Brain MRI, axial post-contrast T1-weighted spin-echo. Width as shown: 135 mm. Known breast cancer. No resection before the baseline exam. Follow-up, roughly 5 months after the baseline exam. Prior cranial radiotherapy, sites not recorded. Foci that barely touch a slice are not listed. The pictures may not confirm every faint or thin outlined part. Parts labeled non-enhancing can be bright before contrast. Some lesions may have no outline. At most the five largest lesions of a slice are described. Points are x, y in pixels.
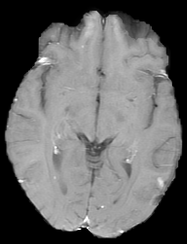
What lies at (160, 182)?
An enhancing nodule, 8 × 5 mm, lies in the left temporal lobe.
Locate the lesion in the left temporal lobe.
(160, 182).
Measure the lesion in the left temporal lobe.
About 8 × 5 mm.